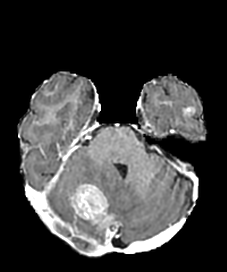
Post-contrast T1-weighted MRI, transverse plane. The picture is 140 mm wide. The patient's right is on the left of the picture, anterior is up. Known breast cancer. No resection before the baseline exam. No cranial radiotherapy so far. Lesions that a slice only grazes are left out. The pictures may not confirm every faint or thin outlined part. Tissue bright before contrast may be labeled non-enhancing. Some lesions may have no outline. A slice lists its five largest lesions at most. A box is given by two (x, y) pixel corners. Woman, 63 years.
Two metastases lie at this level. There is a metastasis in the right cerebellar hemisphere, measuring 36 × 24 mm. In the picture: box (68, 184)-(117, 233). A metastatic lesion in the left temporal lobe measures 9 × 7 mm. Location in the picture: box (182, 105)-(195, 117).